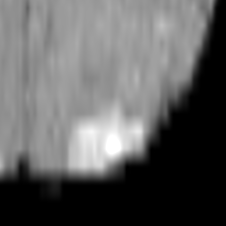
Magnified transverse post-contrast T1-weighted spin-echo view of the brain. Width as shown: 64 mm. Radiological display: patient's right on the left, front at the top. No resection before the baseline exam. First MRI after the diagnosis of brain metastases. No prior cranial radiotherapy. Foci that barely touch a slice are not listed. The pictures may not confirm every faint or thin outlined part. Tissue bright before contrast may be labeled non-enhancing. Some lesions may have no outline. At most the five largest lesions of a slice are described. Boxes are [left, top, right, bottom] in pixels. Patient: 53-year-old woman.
- An enhancing lesion in the right parieto-occipital region measures 6 × 2 mm in the part shown. Location in the picture: box [0, 151, 9, 172].
- There is an enhancing metastasis in the left parieto-occipital region, measuring 27 × 17 mm. Position: box [63, 113, 150, 175].